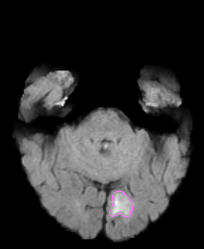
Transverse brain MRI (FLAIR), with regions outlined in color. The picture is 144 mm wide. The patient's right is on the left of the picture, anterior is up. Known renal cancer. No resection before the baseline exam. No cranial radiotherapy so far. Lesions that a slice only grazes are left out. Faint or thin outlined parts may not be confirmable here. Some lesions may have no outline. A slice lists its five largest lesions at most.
Magenta: edema.